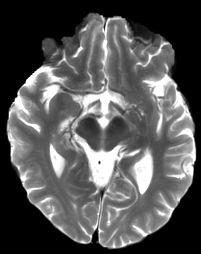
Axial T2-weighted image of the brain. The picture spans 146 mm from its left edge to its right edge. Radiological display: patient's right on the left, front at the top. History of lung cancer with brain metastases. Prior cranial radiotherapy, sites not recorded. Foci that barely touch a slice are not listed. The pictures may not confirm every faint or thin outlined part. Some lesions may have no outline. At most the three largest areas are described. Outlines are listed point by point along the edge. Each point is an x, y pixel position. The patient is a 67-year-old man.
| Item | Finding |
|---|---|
| Edema 1 | 25 × 13 mm in the left temporo-insular region; outline 170,86 172,86 175,94 174,105 180,106 182,108 182,113 178,117 171,120 172,117 171,103 167,99 164,99 167,90 |